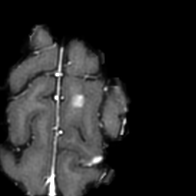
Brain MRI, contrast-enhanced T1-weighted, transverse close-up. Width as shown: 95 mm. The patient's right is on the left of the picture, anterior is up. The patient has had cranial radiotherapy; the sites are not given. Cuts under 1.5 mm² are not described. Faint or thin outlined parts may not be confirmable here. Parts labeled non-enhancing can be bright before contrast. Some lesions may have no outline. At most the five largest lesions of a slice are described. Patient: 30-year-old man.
- A metastasis, 8 × 7 mm, lies in the left frontal lobe.
- In the left frontal lobe there is a metastatic lesion, 8 × 4 mm.